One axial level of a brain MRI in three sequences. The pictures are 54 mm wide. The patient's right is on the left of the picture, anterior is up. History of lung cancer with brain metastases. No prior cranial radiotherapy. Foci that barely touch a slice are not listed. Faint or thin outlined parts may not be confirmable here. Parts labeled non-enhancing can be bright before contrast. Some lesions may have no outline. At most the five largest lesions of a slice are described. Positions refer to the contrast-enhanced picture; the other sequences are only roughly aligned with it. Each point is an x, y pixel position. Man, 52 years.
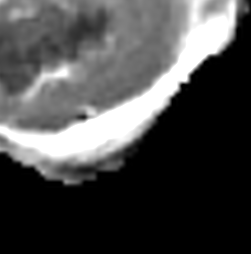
T1-weighted post-gadolinium image.
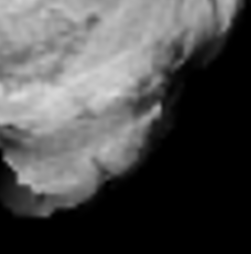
FLAIR image.
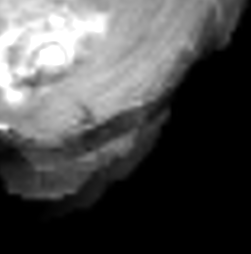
T2-weighted image.
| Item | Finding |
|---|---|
| Cavity | in the left cerebellar hemisphere, 27 × 20 mm, edema 33 × 30 mm; (29, 47) |
| Lesion 1 | enhancing tissue at the cavity margin in the left medial cerebellum, 8 × 4 mm in two parts in the part shown, faint, within the edema around the cavity; parts at (2, 2) and (18, 13) |
| Lesion 2 | enhancing tissue at the cavity margin in the left cerebellar hemisphere, 6 × 3 mm, within the edema around the cavity; (68, 70) |